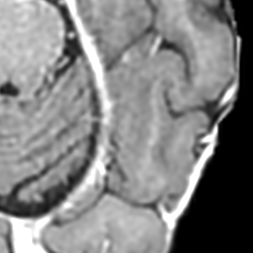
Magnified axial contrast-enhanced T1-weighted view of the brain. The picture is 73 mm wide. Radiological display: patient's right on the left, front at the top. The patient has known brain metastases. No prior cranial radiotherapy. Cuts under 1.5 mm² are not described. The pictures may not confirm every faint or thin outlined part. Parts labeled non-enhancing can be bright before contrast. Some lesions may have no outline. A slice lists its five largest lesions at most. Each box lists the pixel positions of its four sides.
{"lesion 1": "metastasis in the left temporal lobe, 2 mm; box left=123, top=54, right=128, bottom=62"}